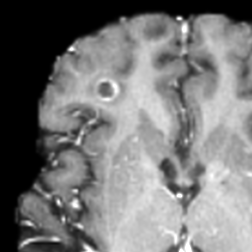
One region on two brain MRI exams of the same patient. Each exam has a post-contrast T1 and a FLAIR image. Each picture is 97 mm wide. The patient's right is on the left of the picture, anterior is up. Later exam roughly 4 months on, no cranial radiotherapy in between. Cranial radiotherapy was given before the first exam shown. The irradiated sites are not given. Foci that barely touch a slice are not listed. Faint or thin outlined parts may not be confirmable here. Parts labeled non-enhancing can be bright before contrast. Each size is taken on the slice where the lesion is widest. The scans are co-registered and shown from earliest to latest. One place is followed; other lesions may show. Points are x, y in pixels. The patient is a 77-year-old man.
First exam: 11 × 10 mm, 0.43 mL, (105, 89).
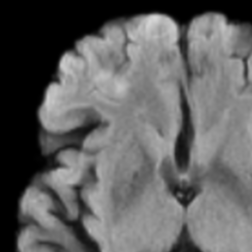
First exam, FLAIR: edema 15 × 11 mm at this level, 0.76 mL in all.
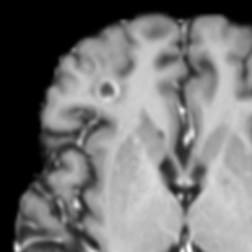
Second exam: 11 × 10 mm, 0.45 mL, faint, (107, 89).
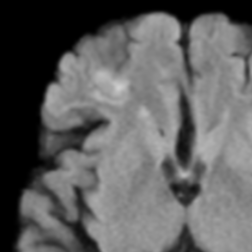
Second exam, FLAIR: edema 16 × 11 mm at this level, 1.0 mL in all.
- Target: a lesion in the right frontal lobe.
- On the second exam, it is about the same size (11 and 11 mm).